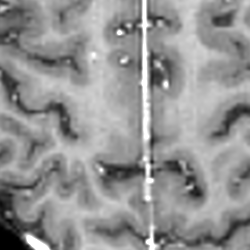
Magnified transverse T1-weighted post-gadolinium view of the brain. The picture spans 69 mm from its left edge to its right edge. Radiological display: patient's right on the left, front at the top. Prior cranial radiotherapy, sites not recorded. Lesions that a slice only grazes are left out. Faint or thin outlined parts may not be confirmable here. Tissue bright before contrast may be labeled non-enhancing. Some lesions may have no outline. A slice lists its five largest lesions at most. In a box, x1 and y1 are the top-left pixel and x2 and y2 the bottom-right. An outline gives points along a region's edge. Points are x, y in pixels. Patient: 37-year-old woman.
- Postoperative cavity in the left frontal lobe, 6 × 6 mm. Position: outline 214,11 232,11 231,27 212,27.
- An enhancing lesion, 2 mm, lies in the right frontal lobe. In the picture: box x1=87 y1=52 x2=95 y2=60.